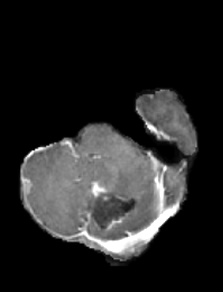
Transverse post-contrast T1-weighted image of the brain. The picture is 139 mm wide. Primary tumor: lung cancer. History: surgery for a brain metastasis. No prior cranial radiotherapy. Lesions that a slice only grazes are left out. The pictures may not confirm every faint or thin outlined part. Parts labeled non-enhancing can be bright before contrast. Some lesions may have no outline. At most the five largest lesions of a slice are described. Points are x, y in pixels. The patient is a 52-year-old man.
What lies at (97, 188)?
In the left medial cerebellum there is enhancement along the surgical cavity, 15 × 11 mm in two parts.